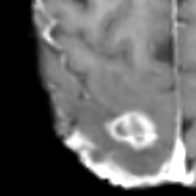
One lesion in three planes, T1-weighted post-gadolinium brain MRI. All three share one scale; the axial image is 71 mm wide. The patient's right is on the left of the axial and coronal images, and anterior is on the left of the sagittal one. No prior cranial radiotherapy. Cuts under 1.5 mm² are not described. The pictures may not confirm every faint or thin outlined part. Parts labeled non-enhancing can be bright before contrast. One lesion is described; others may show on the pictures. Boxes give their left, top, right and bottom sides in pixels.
Axial: 22 mm long and up to 6 mm thick, box left=102, top=110, right=160, bottom=150.
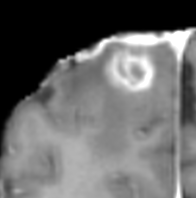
Coronal: 21 mm long and up to 6 mm thick, box left=102, top=44, right=158, bottom=94.
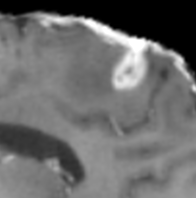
Sagittal: 20 × 13 mm, box left=110, top=44, right=149, bottom=94.
Findings: The images show enhancement along the surgical cavity in the right frontoparietal region. It extends over 22 mm in the axial plane and 18 mm in height; volume 2.1 mL.